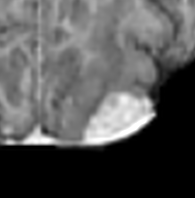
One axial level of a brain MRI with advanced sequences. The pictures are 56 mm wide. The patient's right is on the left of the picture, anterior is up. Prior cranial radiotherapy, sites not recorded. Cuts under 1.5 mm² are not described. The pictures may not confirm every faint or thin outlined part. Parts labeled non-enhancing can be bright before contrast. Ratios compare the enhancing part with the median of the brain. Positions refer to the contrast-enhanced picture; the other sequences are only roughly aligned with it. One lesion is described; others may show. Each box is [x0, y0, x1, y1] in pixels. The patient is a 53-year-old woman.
Post-contrast T1-weighted image.
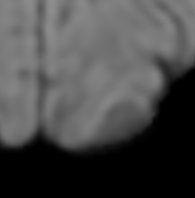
Diffusion-weighted image.
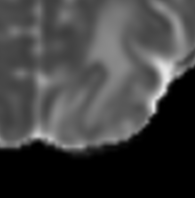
ADC map.
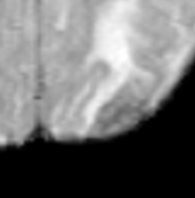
Susceptibility-weighted image.
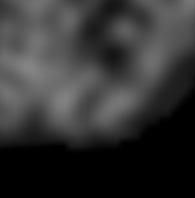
ASL perfusion image.
{"lesion": "enhancing metastasis in the left parieto-occipital region, 24 × 15 mm; box [82, 92, 153, 145]", "ADC": "ratio 1.2", "perfusion": "ratio 1.2"}